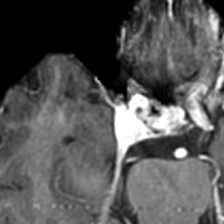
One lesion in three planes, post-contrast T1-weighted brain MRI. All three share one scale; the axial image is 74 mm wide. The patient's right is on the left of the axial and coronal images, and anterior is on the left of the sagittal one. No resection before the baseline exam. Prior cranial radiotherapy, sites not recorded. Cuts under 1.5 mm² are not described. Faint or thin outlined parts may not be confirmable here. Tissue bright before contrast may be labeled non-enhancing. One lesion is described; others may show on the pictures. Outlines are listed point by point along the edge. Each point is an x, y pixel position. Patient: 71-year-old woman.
Axial: 24 × 13 mm, outline (153, 96) (166, 106) (182, 108) (184, 117) (174, 129) (149, 125) (142, 142) (125, 142) (116, 134) (117, 108) (137, 106).
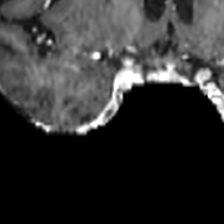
Coronal: 23 mm long and up to 6 mm thick, outline (125, 67) (134, 67) (140, 76) (146, 76) (151, 72) (176, 72) (180, 74) (182, 82) (135, 83) (131, 89) (114, 89) (117, 74).
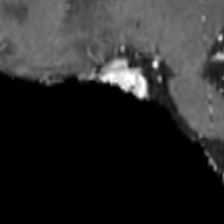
Sagittal: 14 × 8 mm, outline (119, 67) (129, 67) (142, 74) (146, 88) (144, 93) (128, 93) (115, 83) (104, 80) (106, 72) (113, 72).
The images show a sheet-like enhancing lesion over the right frontotemporal region. It extends over 24 mm in the axial plane and 8 mm in height; volume 0.83 mL.